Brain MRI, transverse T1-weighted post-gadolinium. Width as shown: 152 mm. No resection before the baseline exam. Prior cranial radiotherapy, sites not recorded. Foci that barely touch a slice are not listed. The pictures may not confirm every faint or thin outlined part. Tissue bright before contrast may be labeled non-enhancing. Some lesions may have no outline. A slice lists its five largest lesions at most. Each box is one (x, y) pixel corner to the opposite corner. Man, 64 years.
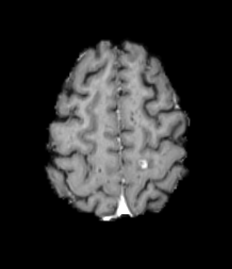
An enhancing nodule, 8 × 7 mm, lies in the left frontoparietal region. In the picture: box (137, 159) to (148, 169).